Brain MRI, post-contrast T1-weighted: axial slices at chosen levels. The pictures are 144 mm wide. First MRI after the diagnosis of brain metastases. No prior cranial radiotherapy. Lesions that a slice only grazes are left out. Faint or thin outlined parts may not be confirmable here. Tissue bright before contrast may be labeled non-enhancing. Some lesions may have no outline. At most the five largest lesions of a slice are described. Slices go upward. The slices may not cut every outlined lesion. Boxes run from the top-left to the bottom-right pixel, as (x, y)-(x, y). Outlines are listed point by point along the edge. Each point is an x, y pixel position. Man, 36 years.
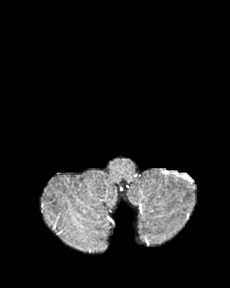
Slice 1: No lesion marked on this slice.
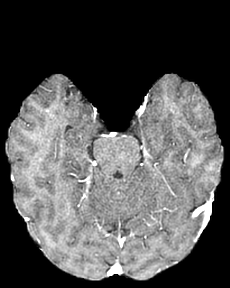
Slice 2: Lesion in the right temporal lobe, 3 mm, (46, 111).
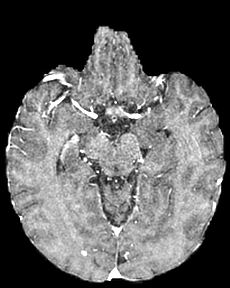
Slice 3: Lesion near the tentorium on the right, 6 × 4 mm, (83, 253).
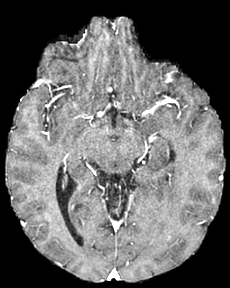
Slice 4: Enhancing nodule in the left temporo-occipital region, 4 mm, (169, 238).
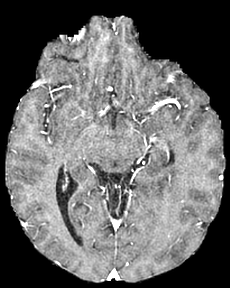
Slice 5: Metastasis in the left temporal lobe, 3 mm, (182, 201).
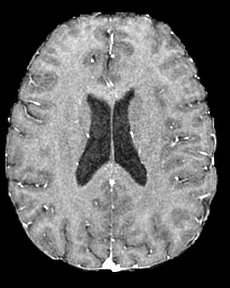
Slice 6: Enhancing metastasis in the left cerebral hemisphere, 2 mm, (131, 136).
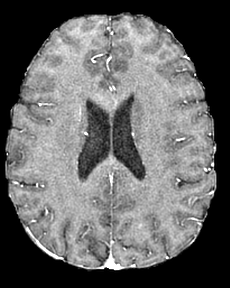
Slice 7: Metastatic lesion in the left parietal lobe, 4 mm, (140, 224).
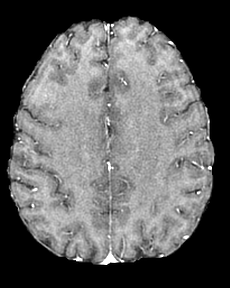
Slice 8: Lesion in the right parietal lobe, 5 mm, (81, 193).
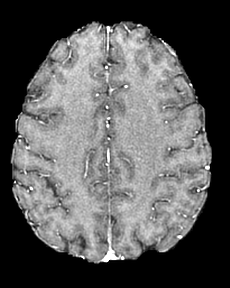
Slice 9: Enhancing lesion in the right frontal lobe, 2 mm, (53, 75).
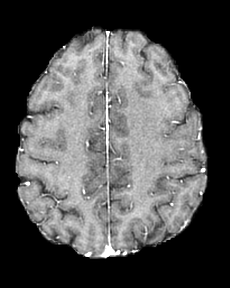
Slice 10: Poorly enhancing lesion in the right frontoparietal region, 2 mm, (69, 177).
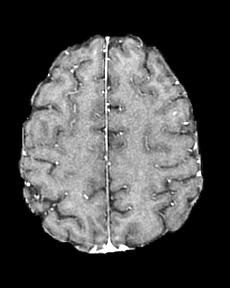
Slice 11: Enhancing metastasis in the left frontal lobe, 2 mm, (174, 113).
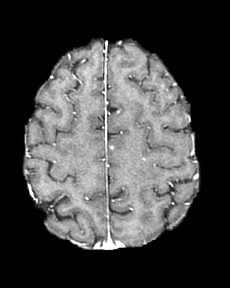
Slice 12: Lesion in the paramedian frontal region, 3 mm, (112, 146); metastasis in the left frontoparietal region, 2 mm, (144, 159).
Findings: 12 metastases are outlined on this exam, with a total volume of 0.33 mL. The largest by volume, 5 mm, is in the right parietal lobe.
Impression: Multiple brain metastases.